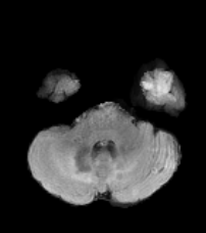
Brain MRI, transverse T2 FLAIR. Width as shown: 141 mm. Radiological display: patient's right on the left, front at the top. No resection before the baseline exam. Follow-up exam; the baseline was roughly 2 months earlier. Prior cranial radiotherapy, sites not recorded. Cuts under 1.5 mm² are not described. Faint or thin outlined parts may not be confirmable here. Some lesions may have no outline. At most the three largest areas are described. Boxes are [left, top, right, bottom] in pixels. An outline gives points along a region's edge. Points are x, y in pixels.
Findings: Edema of 34 × 19 mm is seen at this level, with no outlined lesion in it. Extent of the bright signal: box [54, 150, 96, 184]. A lesion of 12 × 7 mm in the left cerebellar hemisphere has surrounding bright signal, in keeping with edema, over 23 × 13 mm. Extent of the bright signal: outline 110,163 117,163 118,169 122,169 130,163 135,163 136,166 128,174 117,171 113,175 116,177 116,180 108,182 107,178 110,175 110,171 112,170 110,169.
Impression: Perilesional edema.